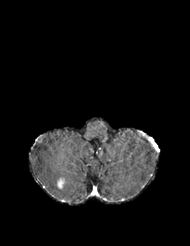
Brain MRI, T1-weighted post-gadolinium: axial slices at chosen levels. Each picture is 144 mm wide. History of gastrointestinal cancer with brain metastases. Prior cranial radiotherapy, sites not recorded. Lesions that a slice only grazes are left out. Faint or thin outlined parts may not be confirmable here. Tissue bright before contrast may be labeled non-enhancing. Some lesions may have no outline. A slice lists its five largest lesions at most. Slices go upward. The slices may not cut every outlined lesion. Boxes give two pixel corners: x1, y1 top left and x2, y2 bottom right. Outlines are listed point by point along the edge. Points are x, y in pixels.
Slice 1: Metastasis in the right cerebellar hemisphere, 10 × 8 mm, box x1=56 y1=177 x2=66 y2=190.
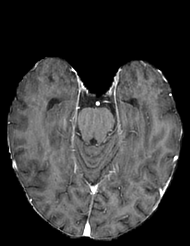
Slice 2: No metastasis is outlined at this level.
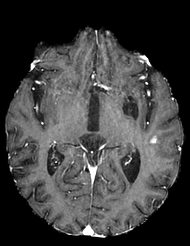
Slice 3: Enhancing lesion in the left temporal lobe, 8 × 6 mm, box x1=150 y1=135 x2=158 y2=144.
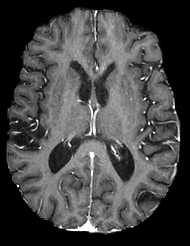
Slice 4: No metastasis is outlined at this level.
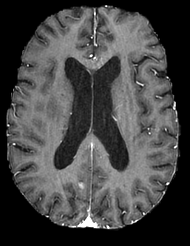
Slice 5: Enhancing metastasis in the right parietal lobe, 7 × 6 mm, box x1=78 y1=182 x2=85 y2=189.
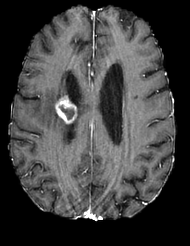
Slice 6: Enhancing lesion in the right cerebral hemisphere, 23 × 17 mm, box x1=55 y1=95 x2=78 y2=125.
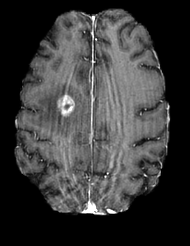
Slice 7: Enhancing metastasis in the right cerebral hemisphere, 18 × 15 mm, box x1=56 y1=94 x2=75 y2=117.
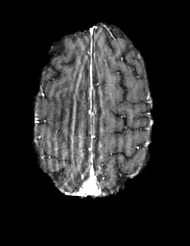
Slice 8: No metastasis is outlined at this level.
Findings: Number of metastases: four; total tumor volume 4.5 mL. The largest by volume, 23 × 17 mm, is in the right cerebral hemisphere. Supratentorial: three; infratentorial: one.
Impression: Multiple brain metastases.